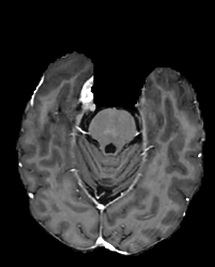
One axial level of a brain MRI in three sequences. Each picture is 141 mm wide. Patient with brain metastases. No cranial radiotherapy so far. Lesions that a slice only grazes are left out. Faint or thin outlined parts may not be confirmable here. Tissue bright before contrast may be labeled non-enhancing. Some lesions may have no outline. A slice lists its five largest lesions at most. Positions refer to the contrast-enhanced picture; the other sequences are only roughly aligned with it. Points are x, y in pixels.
T1-weighted post-gadolinium image.
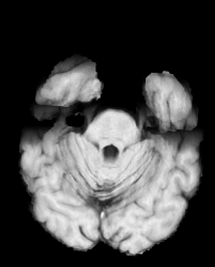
Unenhanced T1-weighted image.
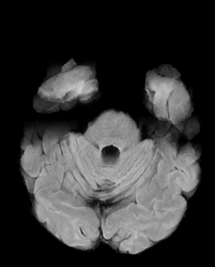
FLAIR image.
Over the right temporal region there is a plaque-like enhancing deposit, 23 × 12 mm. Position: (86, 95).